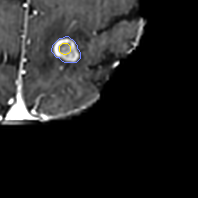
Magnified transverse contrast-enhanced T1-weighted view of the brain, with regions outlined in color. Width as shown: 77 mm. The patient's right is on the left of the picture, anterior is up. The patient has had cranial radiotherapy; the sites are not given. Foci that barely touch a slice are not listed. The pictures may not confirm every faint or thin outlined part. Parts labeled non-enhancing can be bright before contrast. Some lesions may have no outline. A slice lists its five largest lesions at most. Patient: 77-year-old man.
Blue: tumor; yellow: non-enhancing core.
Findings: An enhancing metastasis, 12 × 10 mm, lies in the left frontoparietal region. Its center does not enhance.